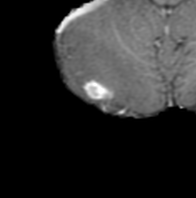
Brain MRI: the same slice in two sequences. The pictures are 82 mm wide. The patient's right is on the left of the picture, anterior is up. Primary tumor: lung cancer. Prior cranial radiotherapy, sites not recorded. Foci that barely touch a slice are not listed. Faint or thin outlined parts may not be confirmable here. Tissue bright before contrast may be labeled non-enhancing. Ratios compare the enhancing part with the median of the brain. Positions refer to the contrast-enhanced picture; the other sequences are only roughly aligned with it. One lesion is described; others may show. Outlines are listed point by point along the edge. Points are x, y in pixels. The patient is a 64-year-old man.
Contrast-enhanced T1-weighted image.
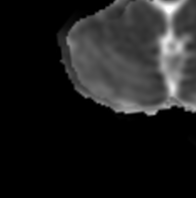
ADC map.
- An enhancing metastasis, 14 × 8 mm, lies in the right cerebellar hemisphere. Position: outline (87, 80) (95, 80) (106, 84) (115, 92) (114, 98) (105, 100) (92, 100) (88, 98) (82, 86).
- The ADC of the enhancing part is about 1.3 times that of brain.